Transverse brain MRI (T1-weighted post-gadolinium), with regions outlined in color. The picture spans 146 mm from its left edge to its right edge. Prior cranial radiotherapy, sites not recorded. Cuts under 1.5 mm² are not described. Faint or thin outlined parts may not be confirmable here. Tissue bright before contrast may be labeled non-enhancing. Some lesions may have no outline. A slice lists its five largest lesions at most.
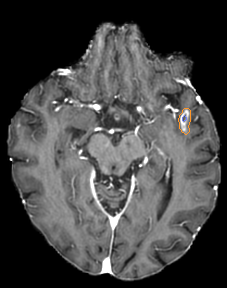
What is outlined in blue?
The non-enhancing core, 3 mm.
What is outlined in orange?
Enhancing tissue at the cavity margin, 16 × 7 mm, lies in the left temporo-insular region. It is partly non-enhancing.